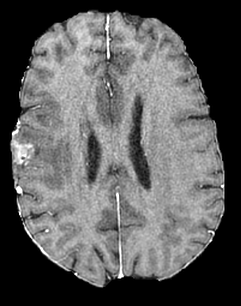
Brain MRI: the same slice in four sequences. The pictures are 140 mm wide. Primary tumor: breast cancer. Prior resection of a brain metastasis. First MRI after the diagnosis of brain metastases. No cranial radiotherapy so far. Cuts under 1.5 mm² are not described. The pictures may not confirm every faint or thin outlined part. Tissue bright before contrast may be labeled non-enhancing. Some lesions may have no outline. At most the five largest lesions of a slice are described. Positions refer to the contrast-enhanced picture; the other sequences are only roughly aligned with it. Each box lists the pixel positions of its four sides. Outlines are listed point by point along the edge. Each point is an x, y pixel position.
Contrast-enhanced T1-weighted image.
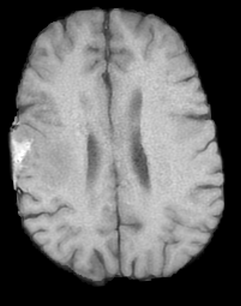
Unenhanced T1-weighted image.
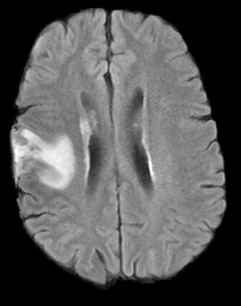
T2 FLAIR image.
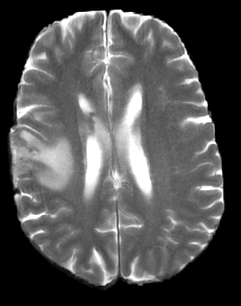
T2-weighted image.
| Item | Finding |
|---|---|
| Cavity | in the right frontoparietal region, 21 × 17 mm, edema 43 × 30 mm; parts at box left=11, top=139, right=34, bottom=170 and box left=13, top=174, right=17, bottom=184 |
| Lesion 1 | enhancing tissue at the cavity margin in the right frontoparietal region, 12 mm long and up to 3 mm thick, within the edema around the cavity; outline (30, 145) (34, 147) (34, 152) (32, 154) (30, 159) (25, 161) (24, 163) (22, 163) (21, 161) (24, 158) (24, 156) (26, 154) (26, 152) (30, 149) |